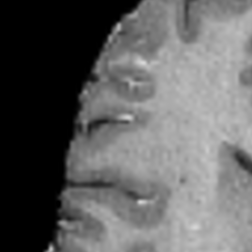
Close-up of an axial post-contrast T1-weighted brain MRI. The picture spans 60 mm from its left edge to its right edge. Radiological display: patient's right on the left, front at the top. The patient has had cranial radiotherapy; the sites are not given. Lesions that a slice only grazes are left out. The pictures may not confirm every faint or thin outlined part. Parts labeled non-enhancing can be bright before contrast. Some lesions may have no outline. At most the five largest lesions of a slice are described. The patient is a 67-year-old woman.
- An enhancing metastasis in the right frontal lobe measures 4 mm.